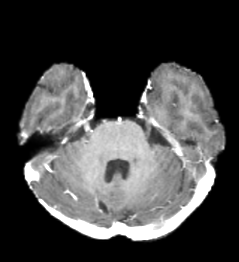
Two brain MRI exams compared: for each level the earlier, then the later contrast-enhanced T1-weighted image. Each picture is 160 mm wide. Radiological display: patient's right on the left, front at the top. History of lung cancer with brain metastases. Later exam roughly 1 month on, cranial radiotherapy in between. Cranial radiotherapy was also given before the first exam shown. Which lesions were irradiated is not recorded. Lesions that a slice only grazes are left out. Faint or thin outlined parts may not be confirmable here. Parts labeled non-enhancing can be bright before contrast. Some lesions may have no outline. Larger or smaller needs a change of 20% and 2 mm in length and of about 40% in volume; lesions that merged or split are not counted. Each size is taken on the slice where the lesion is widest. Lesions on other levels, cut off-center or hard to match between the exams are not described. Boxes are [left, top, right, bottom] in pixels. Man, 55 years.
Level 1, earlier: lesion on the right, 8 mm, box [84, 121, 91, 132].
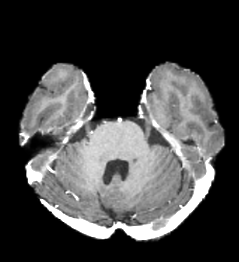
Level 1, later: the lesion on the right has no outline now; it measured 8 mm.
Outlined metastases on the whole exam: one earlier, none now. Their volume is 0 mL, previously 0.06 mL. Among the lesions described: one no longer outlined.